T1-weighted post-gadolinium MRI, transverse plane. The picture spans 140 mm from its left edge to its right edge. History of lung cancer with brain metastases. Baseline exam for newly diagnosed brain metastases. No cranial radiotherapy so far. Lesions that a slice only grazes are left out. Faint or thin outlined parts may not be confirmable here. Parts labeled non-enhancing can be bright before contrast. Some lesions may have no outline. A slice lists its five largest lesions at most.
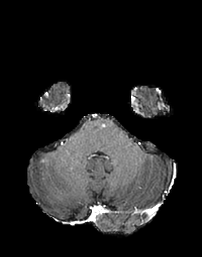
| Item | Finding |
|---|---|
| Lesions on this slice | 2 |
| Lesion 1 | enhancing lesion in the right cerebellar hemisphere, 3 mm |
| Lesion 2 | enhancing metastasis in the brainstem, 4 mm |